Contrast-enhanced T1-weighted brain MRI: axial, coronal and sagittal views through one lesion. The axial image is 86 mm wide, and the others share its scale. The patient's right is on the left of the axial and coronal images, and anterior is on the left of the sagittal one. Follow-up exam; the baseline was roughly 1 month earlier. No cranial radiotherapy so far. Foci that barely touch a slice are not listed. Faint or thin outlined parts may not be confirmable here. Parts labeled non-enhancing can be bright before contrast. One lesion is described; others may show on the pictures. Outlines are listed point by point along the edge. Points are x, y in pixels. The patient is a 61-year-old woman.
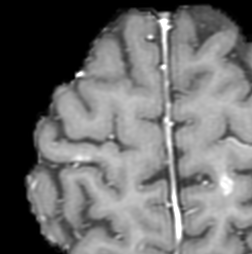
Axial: 6 × 3 mm, outline (72, 155) (89, 154) (92, 158) (76, 164).
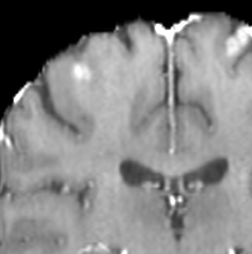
Coronal: 9 × 6 mm, outline (73, 61) (83, 61) (89, 67) (91, 73) (89, 83) (84, 78) (81, 80) (81, 83) (73, 78).
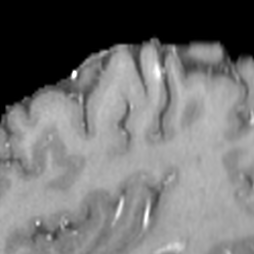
Sagittal: 9 × 3 mm, outline (155, 61) (159, 62) (159, 65) (163, 72) (162, 87) (159, 87) (153, 73).
- There is a metastatic lesion in the right frontoparietal region.
- It measures 6 × 3 mm in the axial plane and 9 mm in total height, with a volume of 0.07 mL.